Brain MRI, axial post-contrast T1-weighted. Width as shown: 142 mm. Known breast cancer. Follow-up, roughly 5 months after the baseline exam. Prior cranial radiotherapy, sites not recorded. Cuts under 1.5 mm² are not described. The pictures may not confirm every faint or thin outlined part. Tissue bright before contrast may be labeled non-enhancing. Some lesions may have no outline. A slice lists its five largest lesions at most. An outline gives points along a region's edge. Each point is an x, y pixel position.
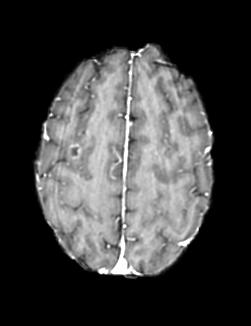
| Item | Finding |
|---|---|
| Lesion 1 | ring-enhancing lesion in the right frontal lobe, 11 × 10 mm, non-enhancing center; outline 72,141 76,141 83,148 82,155 78,160 71,160 67,155 67,145 |